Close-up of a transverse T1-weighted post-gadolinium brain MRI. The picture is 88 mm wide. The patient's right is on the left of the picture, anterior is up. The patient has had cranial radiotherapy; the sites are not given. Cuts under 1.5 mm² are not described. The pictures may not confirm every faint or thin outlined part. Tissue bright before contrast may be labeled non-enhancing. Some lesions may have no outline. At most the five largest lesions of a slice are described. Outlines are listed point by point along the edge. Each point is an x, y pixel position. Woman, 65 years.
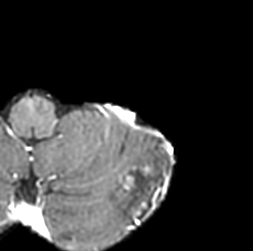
- Postoperative cavity in the left cerebellar hemisphere, 13 × 10 mm. Position: parts at outline 124,175 127,176 127,180 129,184 126,186 122,186 121,189 117,191 114,186 115,182 116,181 121,183 and outline 140,167 156,180 149,195 142,202 134,204 133,178 129,172.
- Enhancing tissue at the cavity margin, 15 × 13 mm in five parts, lies in the left cerebellar hemisphere. Location in the picture: largest parts at outline 124,171 128,171 128,174 132,175 133,180 132,181 127,181 127,178 125,176 124,176 123,177 123,182 119,183 119,174 and outline 126,185 129,186 129,188 127,190 125,190 124,192 121,195 119,195 119,190 120,189 124,189 and outline 128,165 136,165 137,169 135,171 128,170.
- Enhancing tissue at the cavity margin in the left cerebellar hemisphere measures 8 × 6 mm. Position: outline 143,201 147,202 149,209 142,212 139,221 136,222 131,214 131,210.